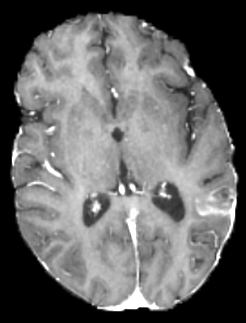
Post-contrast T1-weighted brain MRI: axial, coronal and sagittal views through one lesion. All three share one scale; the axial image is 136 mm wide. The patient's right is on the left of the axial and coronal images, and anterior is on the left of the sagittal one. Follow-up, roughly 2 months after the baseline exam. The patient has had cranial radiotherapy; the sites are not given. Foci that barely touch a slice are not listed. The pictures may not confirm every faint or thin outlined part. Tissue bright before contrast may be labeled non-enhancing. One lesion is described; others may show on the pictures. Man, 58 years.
Axial: 24 × 19 mm.
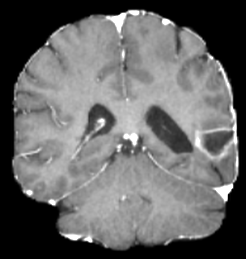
Coronal: 25 mm long and up to 6 mm thick.
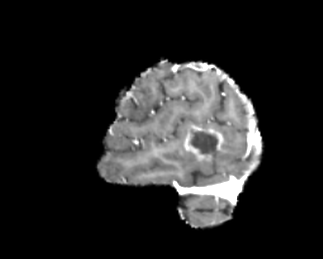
Sagittal: 24 mm long and up to 5 mm thick.
Findings: There is enhancing tissue at the cavity margin in the left temporal lobe. It extends over 24 mm in the axial plane and 21 mm in height; volume 3.0 mL.